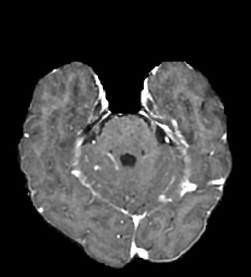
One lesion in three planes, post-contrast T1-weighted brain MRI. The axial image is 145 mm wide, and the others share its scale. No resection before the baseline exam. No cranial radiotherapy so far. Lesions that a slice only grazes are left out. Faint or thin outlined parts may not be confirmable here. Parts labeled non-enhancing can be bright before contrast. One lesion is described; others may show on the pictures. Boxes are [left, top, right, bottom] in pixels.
Axial: 5 mm, box [157, 195, 165, 202].
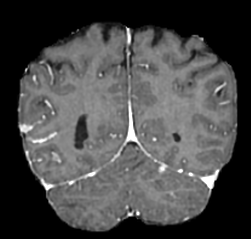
Coronal: 5 mm, box [157, 166, 165, 173].
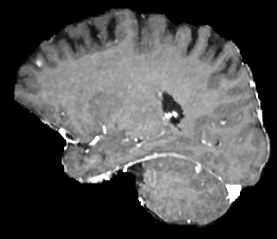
Sagittal: 5 mm, box [195, 166, 202, 173].
{"lesion": "metastasis near the tentorium on the left", "size": "5 mm axial, 4 mm high, 0.04 mL"}